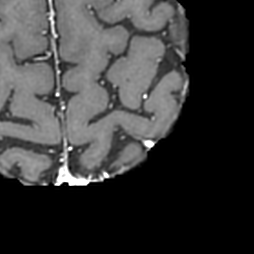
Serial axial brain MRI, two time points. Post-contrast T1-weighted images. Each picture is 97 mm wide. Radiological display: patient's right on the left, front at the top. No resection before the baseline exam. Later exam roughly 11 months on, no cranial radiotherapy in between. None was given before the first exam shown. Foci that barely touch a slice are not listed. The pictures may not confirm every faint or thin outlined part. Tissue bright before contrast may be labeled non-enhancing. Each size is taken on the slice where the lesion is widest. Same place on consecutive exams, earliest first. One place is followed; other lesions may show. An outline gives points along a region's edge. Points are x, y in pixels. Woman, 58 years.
First exam: no lesion outlined at this place.
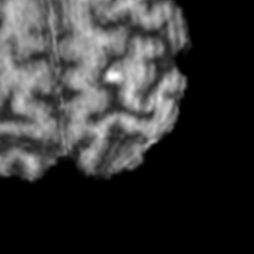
Second exam: 8 × 5 mm, 0.13 mL, outline 110,70 121,71 125,78 117,82 107,82 105,76.
- A metastasis in the left frontoparietal region is followed.
- On the second exam, it has newly appeared (8 mm).